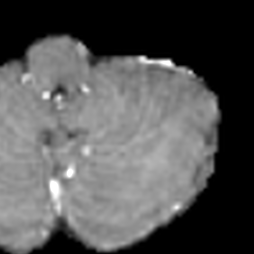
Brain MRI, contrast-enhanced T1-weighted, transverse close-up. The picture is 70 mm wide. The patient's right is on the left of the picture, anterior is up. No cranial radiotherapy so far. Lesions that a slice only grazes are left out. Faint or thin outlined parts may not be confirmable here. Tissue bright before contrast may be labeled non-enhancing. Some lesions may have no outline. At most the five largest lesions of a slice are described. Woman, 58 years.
- In the left medial cerebellum there is an enhancing nodule, 3 mm.